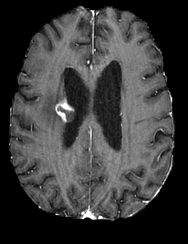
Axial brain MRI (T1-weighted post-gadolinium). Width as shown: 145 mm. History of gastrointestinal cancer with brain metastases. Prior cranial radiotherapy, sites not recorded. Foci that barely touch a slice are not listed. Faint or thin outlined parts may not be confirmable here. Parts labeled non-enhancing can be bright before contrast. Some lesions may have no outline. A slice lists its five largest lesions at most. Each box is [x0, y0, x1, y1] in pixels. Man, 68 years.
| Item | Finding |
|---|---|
| Lesion 1 | enhancing lesion in the right cerebral hemisphere, 19 × 15 mm, rim-enhancing; box [55, 98, 74, 123] |